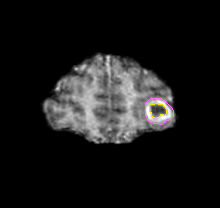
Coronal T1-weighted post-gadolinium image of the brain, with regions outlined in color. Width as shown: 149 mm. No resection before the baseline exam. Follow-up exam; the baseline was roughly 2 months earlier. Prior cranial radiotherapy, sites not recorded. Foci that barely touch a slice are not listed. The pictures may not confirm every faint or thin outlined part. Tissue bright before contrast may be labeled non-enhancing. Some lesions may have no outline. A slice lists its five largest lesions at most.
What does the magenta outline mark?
An enhancing metastasis in the left frontal lobe measures 20 × 17 mm. A rim of enhancement surrounds a non-enhancing core.
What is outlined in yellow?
The non-enhancing core, 12 × 10 mm.